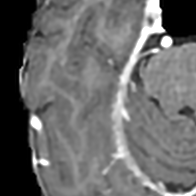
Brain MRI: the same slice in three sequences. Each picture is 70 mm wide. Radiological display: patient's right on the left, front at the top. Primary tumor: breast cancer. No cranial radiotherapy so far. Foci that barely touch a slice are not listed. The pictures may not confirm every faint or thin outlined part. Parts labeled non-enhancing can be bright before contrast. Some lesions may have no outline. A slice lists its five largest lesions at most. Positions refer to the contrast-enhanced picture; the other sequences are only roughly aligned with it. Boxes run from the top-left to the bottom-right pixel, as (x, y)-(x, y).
Contrast-enhanced T1-weighted image.
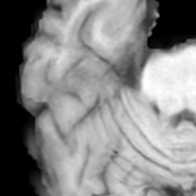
Unenhanced T1-weighted image.
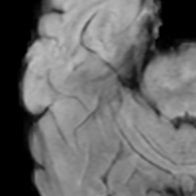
FLAIR image.
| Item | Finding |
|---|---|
| Lesion 1 | enhancing metastasis near the tentorium on the right, 5 × 3 mm; box (122, 108)-(132, 122) |